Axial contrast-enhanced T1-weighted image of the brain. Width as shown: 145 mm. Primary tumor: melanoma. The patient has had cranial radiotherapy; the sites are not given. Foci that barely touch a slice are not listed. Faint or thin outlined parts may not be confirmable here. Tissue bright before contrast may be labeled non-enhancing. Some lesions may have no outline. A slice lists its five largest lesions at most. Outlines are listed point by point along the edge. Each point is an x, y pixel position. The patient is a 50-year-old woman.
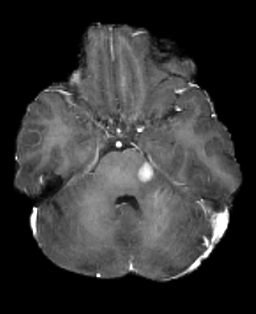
- A metastatic lesion in the left side of the brainstem measures 12 × 10 mm. Location in the picture: outline 145,162 153,167 153,178 149,182 142,182 137,178 137,171.